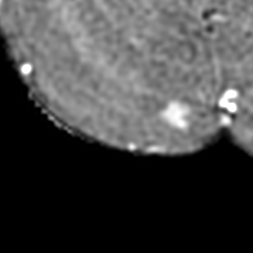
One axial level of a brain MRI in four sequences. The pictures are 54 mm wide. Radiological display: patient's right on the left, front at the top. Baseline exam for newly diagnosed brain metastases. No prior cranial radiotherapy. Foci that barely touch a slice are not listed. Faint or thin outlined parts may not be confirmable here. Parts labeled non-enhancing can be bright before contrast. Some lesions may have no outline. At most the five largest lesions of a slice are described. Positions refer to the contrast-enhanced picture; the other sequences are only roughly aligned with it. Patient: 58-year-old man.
Contrast-enhanced T1-weighted image.
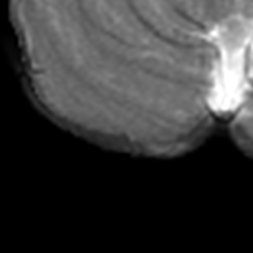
T2-weighted image.
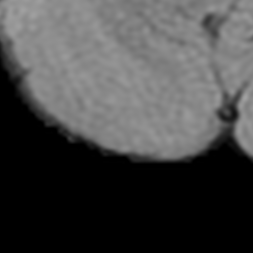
T2 FLAIR image.
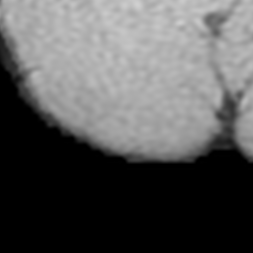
Pre-contrast T1-weighted image.
In the right cerebellar hemisphere there is an enhancing nodule, 6 × 6 mm.